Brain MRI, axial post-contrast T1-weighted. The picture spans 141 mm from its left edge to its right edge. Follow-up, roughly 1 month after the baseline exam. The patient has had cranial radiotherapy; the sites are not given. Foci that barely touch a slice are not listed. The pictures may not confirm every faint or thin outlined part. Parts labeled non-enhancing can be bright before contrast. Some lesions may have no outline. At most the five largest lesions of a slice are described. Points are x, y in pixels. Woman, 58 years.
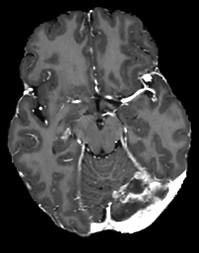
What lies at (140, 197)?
There is enhancement along the surgical cavity near the tentorium on the left, measuring 28 × 23 mm in three parts.